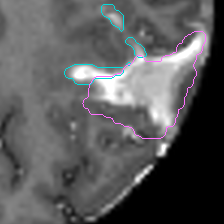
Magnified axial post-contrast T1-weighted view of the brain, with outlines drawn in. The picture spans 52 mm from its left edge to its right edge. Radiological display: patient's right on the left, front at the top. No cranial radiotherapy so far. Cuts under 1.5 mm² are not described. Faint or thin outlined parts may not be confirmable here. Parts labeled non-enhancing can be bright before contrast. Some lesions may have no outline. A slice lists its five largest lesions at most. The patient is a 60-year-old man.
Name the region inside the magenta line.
There is a surgical cavity in the left parieto-occipital region, 33 × 20 mm on this slice.
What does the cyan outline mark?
Over the left parietal region there is enhancing tissue at the cavity margin, 20 mm from end to end in three parts.